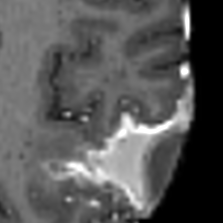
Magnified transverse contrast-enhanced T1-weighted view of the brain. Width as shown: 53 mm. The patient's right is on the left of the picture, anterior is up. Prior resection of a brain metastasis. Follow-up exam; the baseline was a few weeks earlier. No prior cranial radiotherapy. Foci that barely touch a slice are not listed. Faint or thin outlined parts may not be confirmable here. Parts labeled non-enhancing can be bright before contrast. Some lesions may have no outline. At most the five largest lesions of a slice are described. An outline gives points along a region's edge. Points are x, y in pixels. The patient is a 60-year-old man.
- A resection cavity of 27 × 20 mm lies in the left parieto-occipital region. Position: outline (163, 121) (171, 122) (169, 142) (179, 149) (160, 177) (163, 196) (149, 210) (128, 213) (98, 193) (80, 192) (91, 155) (105, 149) (110, 133) (143, 133).
- Enhancing tissue at the cavity margin over the left parietal region measures 27 mm from end to end in two parts. In the picture: parts at outline (85, 150) (98, 152) (91, 158) (85, 181) (77, 180) (74, 175) (67, 181) (53, 181) (41, 171) (43, 162) (57, 168) (59, 160) (80, 159) and outline (122, 112) (129, 112) (133, 116) (133, 128) (134, 130) (140, 124) (146, 124) (148, 131) (146, 133) (136, 133) (132, 130) (118, 129).